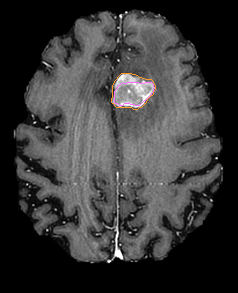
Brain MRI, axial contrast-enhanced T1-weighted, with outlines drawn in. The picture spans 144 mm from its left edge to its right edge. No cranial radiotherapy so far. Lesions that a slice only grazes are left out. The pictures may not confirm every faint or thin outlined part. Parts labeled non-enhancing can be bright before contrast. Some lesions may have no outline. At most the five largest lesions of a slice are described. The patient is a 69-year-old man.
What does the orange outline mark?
A metastatic lesion in the left cerebral hemisphere measures 28 × 23 mm. It has a part labeled non-enhancing.
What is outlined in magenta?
The part labeled non-enhancing, 25 × 16 mm.